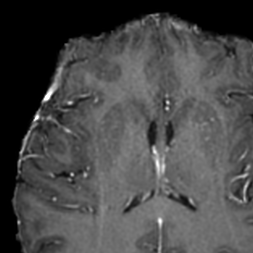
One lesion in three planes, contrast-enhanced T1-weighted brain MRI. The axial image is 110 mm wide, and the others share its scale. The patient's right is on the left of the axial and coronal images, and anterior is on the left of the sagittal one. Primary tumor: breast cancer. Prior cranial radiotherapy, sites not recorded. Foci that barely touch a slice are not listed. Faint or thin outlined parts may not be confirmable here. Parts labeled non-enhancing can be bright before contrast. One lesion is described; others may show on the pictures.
Axial: 50 mm from end to end in two parts.
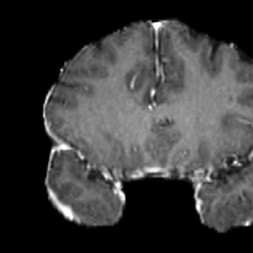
Coronal: 70 mm from end to end in two parts.
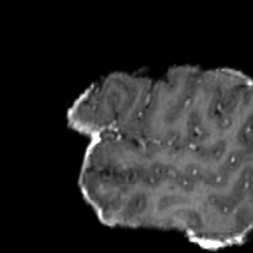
Sagittal: 62 mm long and up to 6 mm thick.
Findings: There is a thin, surface-based enhancing metastasis over the right frontotemporal region. It extends over 50 mm in the axial plane and 74 mm in height; volume 3.2 mL.